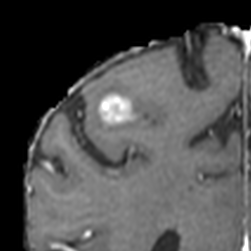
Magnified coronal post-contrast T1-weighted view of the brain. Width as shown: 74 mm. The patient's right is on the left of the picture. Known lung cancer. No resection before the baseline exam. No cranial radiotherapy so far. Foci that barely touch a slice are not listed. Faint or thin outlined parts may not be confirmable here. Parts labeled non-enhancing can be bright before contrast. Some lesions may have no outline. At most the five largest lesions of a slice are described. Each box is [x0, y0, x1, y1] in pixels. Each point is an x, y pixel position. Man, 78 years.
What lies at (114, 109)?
An enhancing metastasis in the right parietal lobe measures 12 × 11 mm.
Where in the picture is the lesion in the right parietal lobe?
Box [96, 91, 134, 127].